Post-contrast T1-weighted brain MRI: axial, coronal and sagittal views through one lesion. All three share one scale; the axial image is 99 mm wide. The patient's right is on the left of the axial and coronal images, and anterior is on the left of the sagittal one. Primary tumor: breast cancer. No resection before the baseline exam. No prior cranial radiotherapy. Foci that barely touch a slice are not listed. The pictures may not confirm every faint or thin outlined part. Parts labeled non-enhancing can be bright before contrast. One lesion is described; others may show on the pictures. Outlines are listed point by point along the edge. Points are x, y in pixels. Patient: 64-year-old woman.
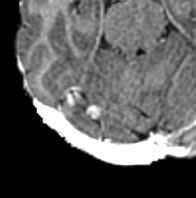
Axial: 9 × 8 mm, outline 89,105 98,105 103,108 101,118 93,119 87,114 87,107.
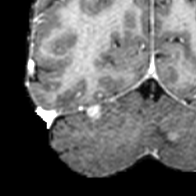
Coronal: 10 × 9 mm, outline 93,104 101,104 102,113 101,119 96,121 91,121 87,116 89,105.
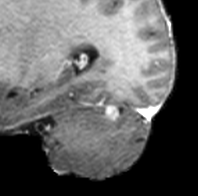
Sagittal: 10 × 9 mm, outline 107,103 119,106 118,122 103,119.
The images show a metastasis near the tentorium on the right. It measures 9 × 8 mm in the axial plane and 8 mm in total height, with a volume of 0.26 mL.